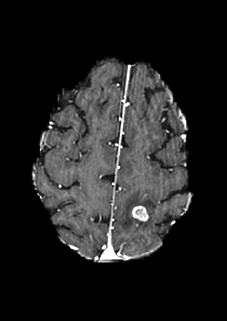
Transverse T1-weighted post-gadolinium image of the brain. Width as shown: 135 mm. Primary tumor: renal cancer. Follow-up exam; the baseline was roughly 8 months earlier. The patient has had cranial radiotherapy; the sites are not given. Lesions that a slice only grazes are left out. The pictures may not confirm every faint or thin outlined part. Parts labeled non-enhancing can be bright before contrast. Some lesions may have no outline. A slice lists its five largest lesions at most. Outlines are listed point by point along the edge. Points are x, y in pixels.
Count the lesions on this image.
One: 12 × 10 mm in the left frontoparietal region.
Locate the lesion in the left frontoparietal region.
Outline 139,205 146,207 147,212 150,215 149,220 146,222 140,222 131,215 133,208.